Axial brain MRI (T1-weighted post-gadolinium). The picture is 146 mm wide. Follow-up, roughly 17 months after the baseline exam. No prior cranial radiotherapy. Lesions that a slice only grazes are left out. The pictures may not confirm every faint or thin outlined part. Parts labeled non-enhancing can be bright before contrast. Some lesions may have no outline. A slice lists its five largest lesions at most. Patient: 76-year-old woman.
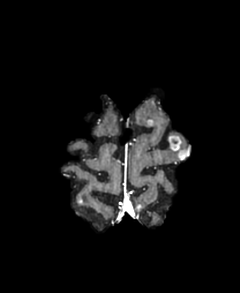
- Four metastases lie at this level.
- An enhancing lesion at the surface of the right parietal region measures 4 mm.
- An enhancing nodule in the left parietal lobe measures 4 mm.
- A metastasis in the left frontal lobe measures 5 × 4 mm.
- In the left frontal region there is an enhancing lesion, 17 × 9 mm. It is partly non-enhancing.